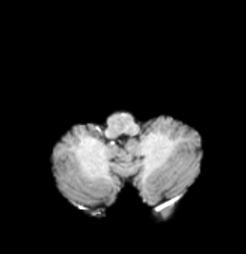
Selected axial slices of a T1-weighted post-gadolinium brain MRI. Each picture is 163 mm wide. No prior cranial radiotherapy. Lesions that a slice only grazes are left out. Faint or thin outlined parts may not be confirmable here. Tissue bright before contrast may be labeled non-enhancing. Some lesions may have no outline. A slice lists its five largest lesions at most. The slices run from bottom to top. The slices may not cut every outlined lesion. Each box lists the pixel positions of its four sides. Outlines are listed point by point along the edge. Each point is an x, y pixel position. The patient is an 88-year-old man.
Slice 1: No metastasis is outlined at this level.
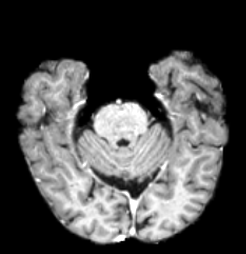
Slice 2: Enhancing lesion in the left temporal lobe, 3 mm.
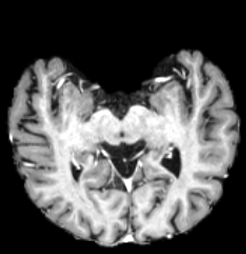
Slice 3: Lesion in the right temporal lobe, 3 mm, box left=48, top=181, right=52, bottom=184.
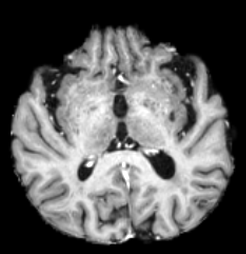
Slice 4: No metastasis recorded here.
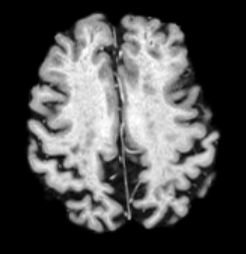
Slice 5: No metastasis is outlined at this level.
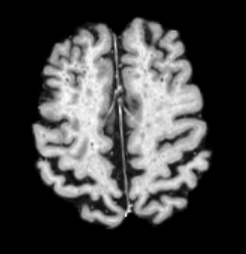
Slice 6: Enhancing nodule in the left frontal lobe, 4 mm.
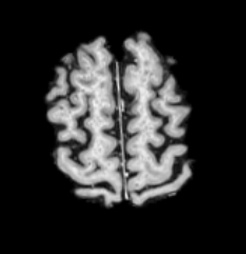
Slice 7: No metastasis is outlined at this level.
{"metastases": "3, total 0.03 mL", "largest by volume": "4 mm in the left frontal lobe"}